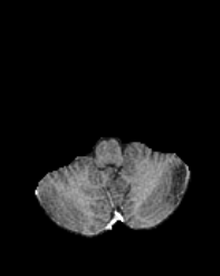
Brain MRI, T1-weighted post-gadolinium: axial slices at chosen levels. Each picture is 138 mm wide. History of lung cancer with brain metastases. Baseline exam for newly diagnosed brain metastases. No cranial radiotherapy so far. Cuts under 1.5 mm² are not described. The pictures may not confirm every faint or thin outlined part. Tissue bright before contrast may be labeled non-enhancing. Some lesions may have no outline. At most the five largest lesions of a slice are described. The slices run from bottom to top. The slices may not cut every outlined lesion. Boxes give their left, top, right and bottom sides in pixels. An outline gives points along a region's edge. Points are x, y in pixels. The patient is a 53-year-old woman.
Slice 1: No metastasis is outlined at this level.
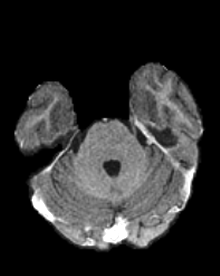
Slice 2: No metastasis is outlined at this level.
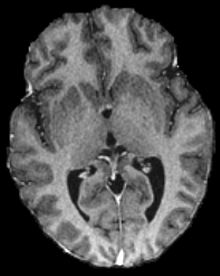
Slice 3: No lesion marked on this slice.
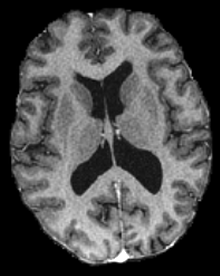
Slice 4: Metastasis in the right parieto-occipital region, 6 × 3 mm, outline (78, 222) (80, 222) (80, 228) (79, 228) (78, 230) (75, 230) (75, 225) (76, 225).
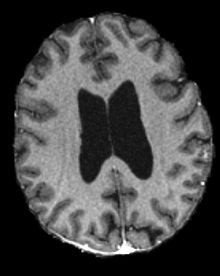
Slice 5: Sheet-like enhancing lesion over the right parieto-occipital region, 38 mm long and up to 5 mm thick, outline (55, 233) (62, 234) (65, 238) (70, 239) (72, 241) (77, 241) (78, 242) (81, 242) (83, 244) (88, 245) (91, 248) (96, 248) (97, 249) (101, 249) (102, 250) (107, 250) (107, 251) (110, 253) (110, 256) (97, 257) (96, 255) (90, 250) (85, 250) (84, 249) (77, 248) (76, 246) (69, 244) (68, 242) (60, 241) (60, 239) (58, 237) (58, 238) (53, 238) (52, 235); enhancing lesion in the left parietal lobe, 6 × 3 mm, outline (204, 150) (208, 153) (208, 158) (205, 159) (203, 158).
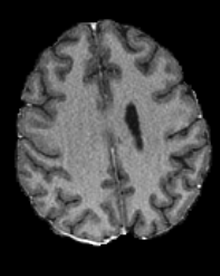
Slice 6: Thin, surface-based enhancing metastasis over the right parieto-occipital region, 35 mm long and up to 3 mm thick, outline (60, 231) (63, 231) (65, 233) (70, 233) (73, 237) (75, 237) (76, 238) (81, 238) (82, 239) (91, 239) (93, 241) (96, 241) (97, 242) (102, 242) (104, 239) (110, 239) (111, 237) (116, 237) (115, 239) (112, 239) (106, 245) (95, 246) (94, 245) (91, 245) (89, 244) (88, 242) (81, 242) (80, 241) (77, 241) (76, 239) (74, 239) (70, 237) (66, 237) (64, 234) (62, 237) (60, 236); poorly enhancing lesion in the left frontoparietal region, 6 × 4 mm, outline (179, 119) (184, 122) (184, 125) (181, 127) (181, 129) (177, 129) (177, 123).
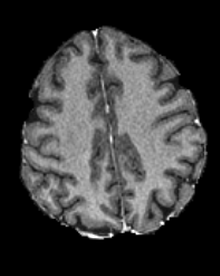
Slice 7: Sheet-like enhancing lesion over the right parieto-occipital region, 22 mm from end to end in two parts, parts at outline (78, 231) (81, 231) (83, 233) (96, 233) (99, 237) (104, 237) (103, 239) (99, 238) (96, 239) (95, 238) (83, 237) and outline (109, 233) (113, 237) (108, 238); faint lesion in the right frontoparietal region, 9 × 4 mm, outline (86, 150) (88, 150) (88, 152) (89, 153) (89, 156) (86, 159) (88, 161) (88, 164) (85, 163) (85, 158) (83, 155) (86, 155) (87, 156) (88, 155) (88, 154) (86, 153).
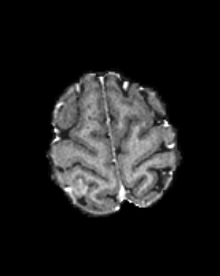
Slice 8: Metastatic lesion in the right parietal lobe, 16 × 15 mm, outline (79, 178) (84, 185) (88, 185) (88, 190) (86, 191) (86, 195) (79, 197) (73, 192) (71, 193) (77, 198) (77, 203) (74, 203) (69, 194) (64, 192) (64, 189) (67, 186) (77, 185).
- The exam shows six outlined metastases, 2.9 mL in all.
- The largest by volume, 38 × 6 mm, is over the right parieto-occipital region.